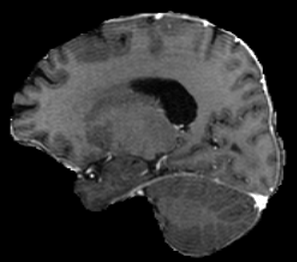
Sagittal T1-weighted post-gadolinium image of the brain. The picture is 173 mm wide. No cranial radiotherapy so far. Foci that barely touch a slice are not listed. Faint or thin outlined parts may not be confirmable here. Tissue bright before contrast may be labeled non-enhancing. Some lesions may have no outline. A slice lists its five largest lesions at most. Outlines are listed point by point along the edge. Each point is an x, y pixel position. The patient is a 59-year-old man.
- Three lesions are outlined on this slice.
- A sheet-like enhancing lesion, 13 mm long and up to 3 mm thick, lies over the right frontal region. Location in the picture: outline (11, 123) (12, 127) (14, 128) (14, 131) (16, 135) (19, 137) (20, 143) (17, 142) (11, 135).
- A plaque-like enhancing deposit, 29 mm long and up to 4 mm thick, lies over the right frontal region. Location in the picture: outline (135, 14) (152, 14) (152, 16) (151, 17) (141, 16) (130, 22) (114, 22) (111, 24) (103, 24) (104, 21) (117, 19) (121, 15) (126, 17) (130, 17).
- A sheet-like enhancing lesion, 86 mm from end to end in four parts, lies over the right frontoparietal region. Location in the picture: largest parts at outline (172, 13) (180, 13) (185, 15) (193, 15) (195, 16) (196, 18) (199, 18) (200, 19) (205, 20) (203, 22) (193, 22) (190, 19) (183, 19) (182, 18) (179, 18) (176, 16) (173, 16) and outline (236, 38) (242, 39) (243, 41) (247, 44) (254, 52) (255, 52) (255, 55) (258, 62) (256, 62) (256, 60) (251, 56) (251, 54) (249, 53) (246, 49) (245, 49) (242, 44) (236, 41) and outline (260, 65) (263, 66) (264, 80) (267, 82) (267, 88) (268, 89) (267, 91) (269, 94) (269, 97) (271, 98) (273, 110) (276, 112) (276, 115) (269, 114) (270, 109) (269, 105) (267, 102) (263, 100) (263, 97) (265, 97) (266, 96) (263, 91) (263, 84) (259, 80) (259, 66).